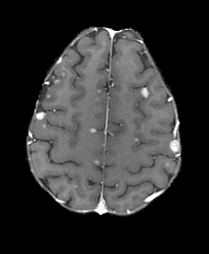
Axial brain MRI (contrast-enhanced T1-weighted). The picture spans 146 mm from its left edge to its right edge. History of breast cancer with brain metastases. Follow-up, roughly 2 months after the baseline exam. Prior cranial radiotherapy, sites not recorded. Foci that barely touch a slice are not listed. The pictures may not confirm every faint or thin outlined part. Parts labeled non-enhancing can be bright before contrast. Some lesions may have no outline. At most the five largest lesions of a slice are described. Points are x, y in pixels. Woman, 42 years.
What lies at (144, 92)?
An enhancing lesion, 8 × 6 mm, lies in the left frontal lobe.